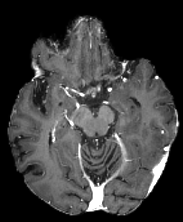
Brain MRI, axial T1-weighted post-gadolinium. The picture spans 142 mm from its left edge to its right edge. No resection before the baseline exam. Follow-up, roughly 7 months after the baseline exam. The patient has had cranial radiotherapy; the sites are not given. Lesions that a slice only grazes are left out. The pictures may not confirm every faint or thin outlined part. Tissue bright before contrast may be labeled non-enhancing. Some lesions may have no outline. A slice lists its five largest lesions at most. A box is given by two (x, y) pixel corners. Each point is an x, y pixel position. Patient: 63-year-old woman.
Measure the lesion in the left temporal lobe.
About 3 mm.
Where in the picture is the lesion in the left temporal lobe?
Box (161, 130)-(164, 134).